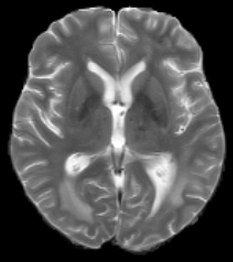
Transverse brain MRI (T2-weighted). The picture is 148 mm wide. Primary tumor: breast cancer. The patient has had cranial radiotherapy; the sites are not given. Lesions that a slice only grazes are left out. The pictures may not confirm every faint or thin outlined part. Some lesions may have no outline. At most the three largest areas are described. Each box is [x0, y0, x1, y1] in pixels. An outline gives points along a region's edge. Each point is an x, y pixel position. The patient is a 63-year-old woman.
{"edema 1": "32 × 13 mm; outline 63,180 70,180 74,183 75,194 82,207 92,215 93,220 91,222 85,222 75,217 69,208 61,202 58,188", "edema 2": "24 × 19 mm; box [165, 174, 198, 207]", "edema 3": "12 × 11 mm in the left frontal lobe; box [143, 37, 159, 55]"}